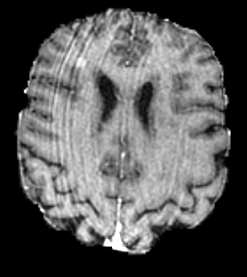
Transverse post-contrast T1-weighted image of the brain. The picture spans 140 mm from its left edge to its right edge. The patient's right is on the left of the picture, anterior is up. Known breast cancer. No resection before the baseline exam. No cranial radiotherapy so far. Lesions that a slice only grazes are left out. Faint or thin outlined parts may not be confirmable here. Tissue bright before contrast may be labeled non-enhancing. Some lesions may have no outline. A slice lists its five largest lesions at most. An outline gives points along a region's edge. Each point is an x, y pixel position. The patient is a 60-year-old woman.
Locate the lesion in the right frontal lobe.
Outline (79, 56) (87, 59) (83, 69) (76, 65).
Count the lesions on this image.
One: 6 × 6 mm in the right frontal lobe.
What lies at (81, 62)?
There is an enhancing metastasis in the right frontal lobe, measuring 6 × 6 mm.